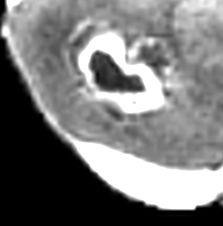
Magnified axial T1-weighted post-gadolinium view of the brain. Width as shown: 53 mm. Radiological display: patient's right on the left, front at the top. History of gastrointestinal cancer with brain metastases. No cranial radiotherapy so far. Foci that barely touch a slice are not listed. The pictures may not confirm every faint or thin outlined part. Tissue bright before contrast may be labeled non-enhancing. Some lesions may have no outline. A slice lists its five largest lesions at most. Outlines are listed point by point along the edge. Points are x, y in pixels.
{"cavity": "in the right cerebellar hemisphere, 27 × 21 mm; outline 92,25 126,34 130,54 141,46 160,47 166,65 158,81 168,79 166,103 156,113 117,116 81,100 75,38", "lesion 1": "enhancement along the surgical cavity in the right cerebellar hemisphere, 30 × 11 mm in three parts; parts at outline 86,18 108,19 110,25 104,29 92,26 68,44 65,39 75,31 78,21 and outline 138,37 165,37 169,56 162,58 157,46 143,46 137,54 128,54 128,44 and outline 162,66 175,68 181,87 167,87 163,81 157,82"}